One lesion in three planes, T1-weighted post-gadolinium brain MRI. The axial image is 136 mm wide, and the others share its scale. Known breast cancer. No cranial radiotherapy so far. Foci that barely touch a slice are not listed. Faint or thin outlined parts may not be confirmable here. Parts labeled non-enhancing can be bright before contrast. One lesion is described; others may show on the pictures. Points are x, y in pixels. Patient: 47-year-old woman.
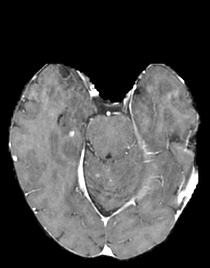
Axial: 6 × 4 mm, (72, 133).
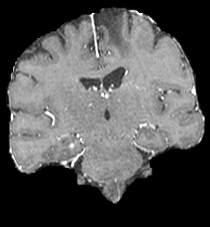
Coronal: 7 × 5 mm, (71, 146).
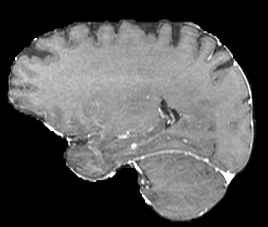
Sagittal: 7 × 5 mm, (134, 146).
{"lesion": "metastatic lesion in the right temporal lobe", "size": "6 × 4 mm axial, 8 mm high, 0.07 mL", "part labeled non-enhancing": "80%"}